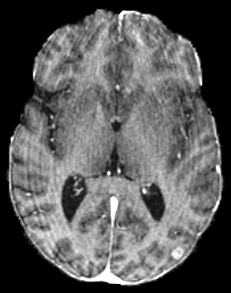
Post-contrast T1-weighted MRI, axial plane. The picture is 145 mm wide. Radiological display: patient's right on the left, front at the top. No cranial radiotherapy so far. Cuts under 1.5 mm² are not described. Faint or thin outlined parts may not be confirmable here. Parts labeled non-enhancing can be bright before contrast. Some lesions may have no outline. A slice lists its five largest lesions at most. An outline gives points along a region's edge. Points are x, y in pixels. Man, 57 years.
An enhancing nodule, 10 × 7 mm, lies in the left parieto-occipital region. In the picture: outline (177, 246) (181, 246) (185, 249) (185, 253) (179, 260) (173, 260) (172, 251).